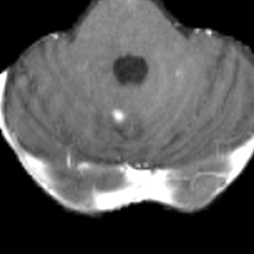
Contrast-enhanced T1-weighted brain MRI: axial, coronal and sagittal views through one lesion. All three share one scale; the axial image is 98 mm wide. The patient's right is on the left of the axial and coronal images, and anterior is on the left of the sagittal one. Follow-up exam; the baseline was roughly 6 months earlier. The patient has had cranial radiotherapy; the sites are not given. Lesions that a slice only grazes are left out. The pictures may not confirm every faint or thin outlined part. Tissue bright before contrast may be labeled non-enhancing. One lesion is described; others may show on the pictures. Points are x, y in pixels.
Axial: 7 × 6 mm, (119, 117).
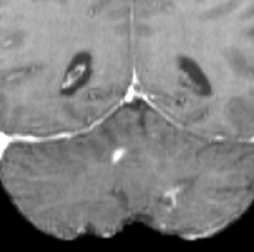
Coronal: 9 × 6 mm, (118, 153).
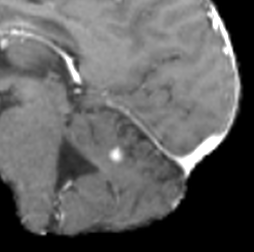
Sagittal: 6 × 6 mm, (117, 154).
- The images show an enhancing nodule in the right medial cerebellum.
- Overall size: 7 × 6 mm axially, 8 mm craniocaudally; volume 0.13 mL.